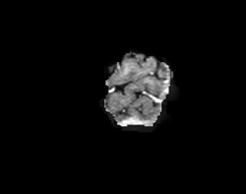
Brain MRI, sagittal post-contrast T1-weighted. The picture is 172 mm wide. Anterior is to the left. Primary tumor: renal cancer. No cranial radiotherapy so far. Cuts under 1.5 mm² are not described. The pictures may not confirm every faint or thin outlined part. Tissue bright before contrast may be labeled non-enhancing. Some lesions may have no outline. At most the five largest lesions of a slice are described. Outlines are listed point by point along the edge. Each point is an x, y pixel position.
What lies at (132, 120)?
A sheet-like enhancing lesion, 26 × 8 mm, lies over the right temporal region.
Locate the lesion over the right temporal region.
Outline 133,116 137,116 141,120 150,119 155,122 153,126 144,126 143,124 129,124 127,126 121,126 118,123.
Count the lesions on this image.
One: 26 × 8 mm over the right temporal region.